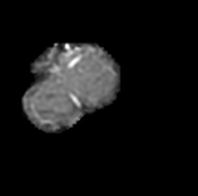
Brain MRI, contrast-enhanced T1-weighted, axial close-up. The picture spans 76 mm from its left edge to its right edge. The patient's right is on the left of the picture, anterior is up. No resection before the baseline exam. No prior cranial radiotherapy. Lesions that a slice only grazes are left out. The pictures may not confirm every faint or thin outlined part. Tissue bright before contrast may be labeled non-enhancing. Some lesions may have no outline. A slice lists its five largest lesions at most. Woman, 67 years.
- An enhancing lesion in the left cerebellar hemisphere measures 6 × 3 mm.